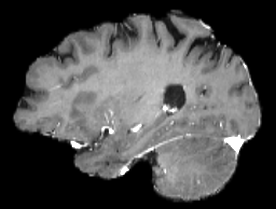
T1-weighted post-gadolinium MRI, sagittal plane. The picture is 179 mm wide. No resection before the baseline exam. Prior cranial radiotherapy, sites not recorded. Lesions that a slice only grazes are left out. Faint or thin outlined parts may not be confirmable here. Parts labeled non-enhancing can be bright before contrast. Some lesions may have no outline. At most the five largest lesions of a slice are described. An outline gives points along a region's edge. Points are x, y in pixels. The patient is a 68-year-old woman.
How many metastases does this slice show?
One: 8 × 3 mm over the right parietal region.
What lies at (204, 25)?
A plaque-like enhancing deposit over the right parietal region measures 8 × 3 mm.